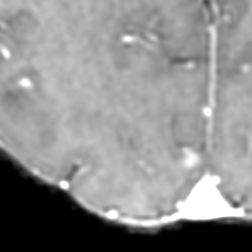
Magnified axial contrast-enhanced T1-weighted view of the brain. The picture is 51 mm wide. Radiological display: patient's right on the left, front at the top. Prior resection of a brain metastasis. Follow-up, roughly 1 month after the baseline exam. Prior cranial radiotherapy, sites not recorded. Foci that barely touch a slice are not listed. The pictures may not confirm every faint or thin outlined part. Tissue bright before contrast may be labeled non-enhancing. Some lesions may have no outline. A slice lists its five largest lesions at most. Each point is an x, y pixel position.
- In the paramedian occipital region there is a metastasis, 5 × 4 mm. Position: (190, 159).